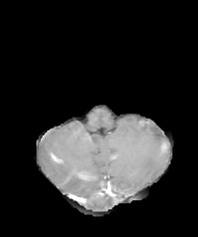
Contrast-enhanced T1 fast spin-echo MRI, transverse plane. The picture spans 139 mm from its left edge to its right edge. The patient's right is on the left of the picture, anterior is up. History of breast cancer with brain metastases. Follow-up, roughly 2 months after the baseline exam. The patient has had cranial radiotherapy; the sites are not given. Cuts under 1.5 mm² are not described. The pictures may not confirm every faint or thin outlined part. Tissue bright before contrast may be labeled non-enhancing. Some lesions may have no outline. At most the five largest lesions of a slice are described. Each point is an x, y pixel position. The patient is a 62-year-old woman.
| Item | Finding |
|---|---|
| Lesion 1 | faint lesion in the right cerebellar hemisphere, 12 × 8 mm; (82, 176) |
| Lesion 2 | lesion in the left medial cerebellum, 2 mm, faint; (110, 159) |